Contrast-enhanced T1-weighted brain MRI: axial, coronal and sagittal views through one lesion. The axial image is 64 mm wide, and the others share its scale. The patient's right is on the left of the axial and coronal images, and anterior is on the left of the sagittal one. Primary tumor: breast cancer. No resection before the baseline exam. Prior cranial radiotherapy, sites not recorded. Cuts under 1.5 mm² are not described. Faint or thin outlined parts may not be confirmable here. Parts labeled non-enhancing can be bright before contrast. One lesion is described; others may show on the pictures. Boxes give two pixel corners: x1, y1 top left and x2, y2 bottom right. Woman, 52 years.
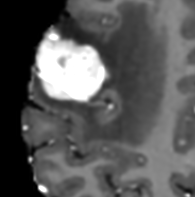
Axial: 27 × 22 mm, box x1=36 y1=29 x2=107 y2=102.
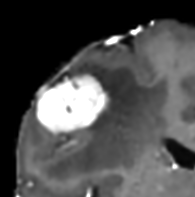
Coronal: 25 × 19 mm, box x1=36 y1=72 x2=107 y2=134.
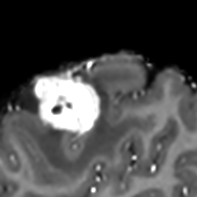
Sagittal: 25 × 20 mm, box x1=33 y1=76 x2=102 y2=136.
- There is a metastasis in the right frontoparietal region.
- Overall size: 27 × 22 mm axially, 21 mm craniocaudally; volume 5.3 mL.